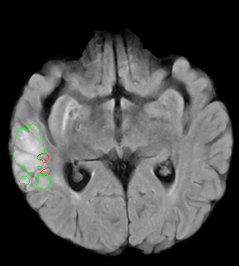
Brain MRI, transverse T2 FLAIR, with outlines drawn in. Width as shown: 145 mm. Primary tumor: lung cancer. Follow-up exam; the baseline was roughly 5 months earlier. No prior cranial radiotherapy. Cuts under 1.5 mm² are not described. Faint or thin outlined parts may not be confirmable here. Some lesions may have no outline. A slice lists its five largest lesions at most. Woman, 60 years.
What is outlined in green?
FLAIR-bright signal (edema), covering 4.3 cm² of this slice.
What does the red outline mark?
In the right temporal lobe there is a metastasis, 13 × 7 mm in two parts.